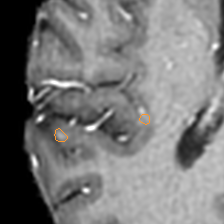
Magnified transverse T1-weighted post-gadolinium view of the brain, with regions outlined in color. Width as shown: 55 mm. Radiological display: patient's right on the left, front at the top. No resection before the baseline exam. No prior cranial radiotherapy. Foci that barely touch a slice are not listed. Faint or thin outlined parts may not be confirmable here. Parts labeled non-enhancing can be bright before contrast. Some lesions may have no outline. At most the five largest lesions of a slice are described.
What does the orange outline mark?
An enhancing metastasis, 3 mm, lies in the right temporoparietal region. A poorly enhancing lesion in the right cerebral hemisphere measures 2 mm.